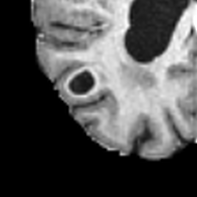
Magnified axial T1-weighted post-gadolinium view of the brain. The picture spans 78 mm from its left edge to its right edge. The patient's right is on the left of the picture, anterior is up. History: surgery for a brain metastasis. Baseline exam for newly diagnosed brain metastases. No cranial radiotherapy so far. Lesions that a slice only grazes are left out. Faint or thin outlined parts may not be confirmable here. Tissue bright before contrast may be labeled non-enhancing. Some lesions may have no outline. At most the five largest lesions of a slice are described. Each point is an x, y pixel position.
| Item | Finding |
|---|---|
| Lesion 1 | centrally non-enhancing metastasis in the right parietal lobe, 15 × 13 mm, rim-enhancing; (81, 84) |